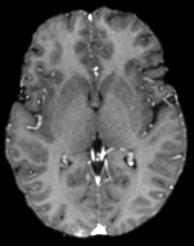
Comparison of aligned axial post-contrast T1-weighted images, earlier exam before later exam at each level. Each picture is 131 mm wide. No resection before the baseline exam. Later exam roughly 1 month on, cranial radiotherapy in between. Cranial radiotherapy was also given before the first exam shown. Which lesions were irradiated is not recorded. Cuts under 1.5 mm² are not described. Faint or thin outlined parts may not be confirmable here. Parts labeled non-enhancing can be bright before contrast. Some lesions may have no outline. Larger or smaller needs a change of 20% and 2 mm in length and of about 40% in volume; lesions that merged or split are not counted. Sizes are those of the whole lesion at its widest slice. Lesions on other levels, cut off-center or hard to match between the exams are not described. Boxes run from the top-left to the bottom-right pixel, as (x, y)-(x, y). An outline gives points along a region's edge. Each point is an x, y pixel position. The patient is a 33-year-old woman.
Level 1, earlier: lesion in the right occipital lobe, 7 mm, outline (80, 229) (85, 229) (85, 232) (83, 233) (83, 235) (77, 235) (76, 232).
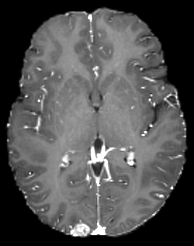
Level 1, later: the lesion in the right occipital lobe increased from 7 to 14 mm (volume 0.04 to 0.75 mL), outline (78, 222) (85, 222) (90, 228) (89, 235) (85, 236) (84, 238) (79, 236) (72, 236) (70, 234) (70, 231).
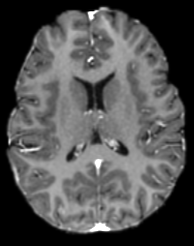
Level 2, earlier: lesion in the left temporoparietal region, 3 mm, faint, box (173, 132)-(175, 136).
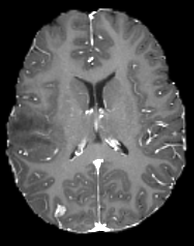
Level 2, later: the lesion in the right parieto-occipital region was not there before and measures 9 mm, outline (57, 204) (67, 208) (62, 217) (55, 216); the lesion in the left temporoparietal region measures 4 mm, previously 3 mm (volume 0.007 to 0.02 mL), box (172, 131)-(177, 136).
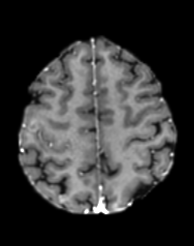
Level 3, earlier: lesion in the left parietal lobe, 5 mm, faint, outline (138, 159) (144, 161) (141, 166) (138, 164); lesion in the right parietal lobe, 8 mm, outline (60, 194) (65, 194) (68, 197) (68, 201) (65, 202) (59, 201).
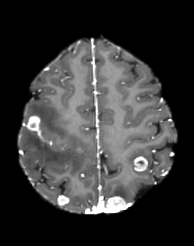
Level 3, later: the lesion in the left parieto-occipital region was not there before and measures 13 mm, outline (113, 196) (120, 196) (125, 200) (125, 207) (121, 211) (112, 212) (107, 209) (106, 203); the lesion in the left parietal lobe increased from 5 to 12 mm (volume 0.02 to 0.53 mL), outline (139, 156) (148, 159) (148, 169) (145, 172) (136, 172) (134, 169) (134, 160); the lesion in the right parietal lobe measures 9 mm, previously 8 mm (volume 0.15 to 0.22 mL), outline (62, 195) (68, 197) (69, 202) (65, 205) (59, 205) (57, 204) (57, 198).
{"changes": "two larger, two new"}